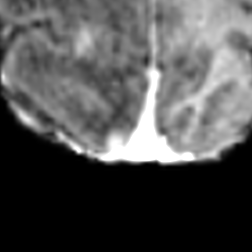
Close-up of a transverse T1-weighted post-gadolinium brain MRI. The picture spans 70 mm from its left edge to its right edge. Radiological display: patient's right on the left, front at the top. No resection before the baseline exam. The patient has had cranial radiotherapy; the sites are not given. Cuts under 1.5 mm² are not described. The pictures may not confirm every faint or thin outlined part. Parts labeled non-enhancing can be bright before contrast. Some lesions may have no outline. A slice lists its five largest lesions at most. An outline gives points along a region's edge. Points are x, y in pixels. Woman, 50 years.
In the right frontoparietal region there is an enhancing lesion, 10 × 7 mm. In the picture: outline (82, 24) (94, 27) (97, 33) (95, 49) (78, 57) (72, 51) (72, 41) (77, 37). In the right parieto-occipital region there is an enhancing lesion, 8 × 6 mm. Position: outline (115, 127) (128, 129) (128, 144) (119, 150) (109, 151) (105, 149) (105, 134).